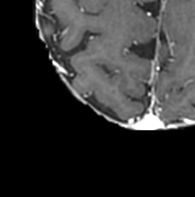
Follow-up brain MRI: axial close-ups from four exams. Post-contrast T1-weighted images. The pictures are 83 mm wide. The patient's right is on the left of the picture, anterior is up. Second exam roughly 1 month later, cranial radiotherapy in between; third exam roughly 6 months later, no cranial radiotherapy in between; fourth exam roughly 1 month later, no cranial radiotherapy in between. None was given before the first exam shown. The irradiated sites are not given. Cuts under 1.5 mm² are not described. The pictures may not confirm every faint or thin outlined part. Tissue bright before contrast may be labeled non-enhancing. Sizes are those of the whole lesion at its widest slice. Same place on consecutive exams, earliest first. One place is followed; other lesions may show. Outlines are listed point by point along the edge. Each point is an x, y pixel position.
First exam: no lesion outlined at this place.
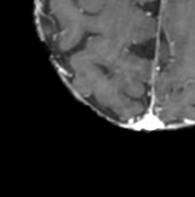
Second exam: no lesion outlined at this place.
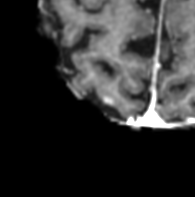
Third exam: 6 × 4 mm, 0.04 mL, outline 104,95 108,95 115,101 115,105 113,107 109,107 107,104 105,104 103,102 102,97.
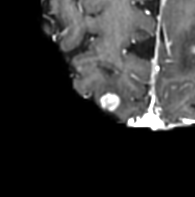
Fourth exam: 10 × 9 mm, 0.29 mL, outline 107,92 117,94 122,102 114,112 107,112 100,108 100,96.
- Target: a metastasis in the right parietal lobe.
- On the second exam, it has no outline yet.
- On the third exam, it is new, measuring 6 mm.
- On the fourth exam, it increased from 6 to 10 mm.